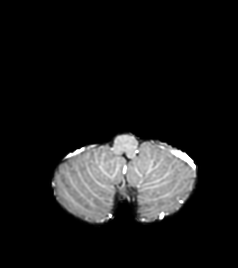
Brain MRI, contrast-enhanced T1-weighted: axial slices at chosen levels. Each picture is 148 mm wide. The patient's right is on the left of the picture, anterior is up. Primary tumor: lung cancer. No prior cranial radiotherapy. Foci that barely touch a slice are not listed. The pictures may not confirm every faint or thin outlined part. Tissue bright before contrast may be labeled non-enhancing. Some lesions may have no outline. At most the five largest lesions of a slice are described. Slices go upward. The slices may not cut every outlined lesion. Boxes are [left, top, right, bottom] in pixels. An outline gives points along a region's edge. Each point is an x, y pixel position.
Slice 1: No lesion marked on this slice.
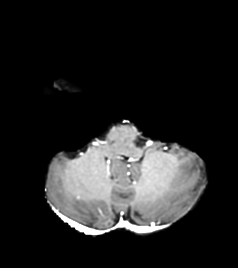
Slice 2: Enhancing lesion in the right cerebellar hemisphere, 3 mm.
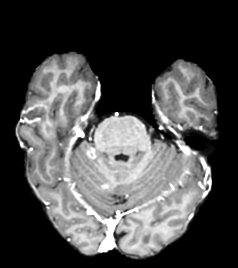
Slice 3: Enhancing metastasis in the right temporal lobe, 18 × 12 mm; enhancing nodule near the tentorium on the right, 8 × 7 mm; enhancing metastasis in the right medial cerebellum, 5 × 3 mm; metastatic lesion in the left occipital lobe, 6 × 4 mm, outline 147,235 150,236 150,241 147,244 144,244 142,241 143,238.
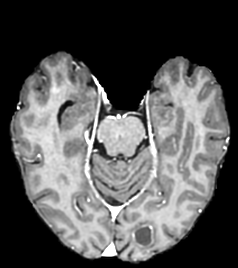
Slice 4: Metastatic lesion in the left occipital lobe, 16 × 16 mm, outline 142,225 152,225 154,229 154,244 151,243 138,247 137,243 133,241 131,233 138,230.
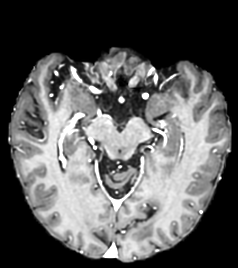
Slice 5: No metastasis is outlined at this level.
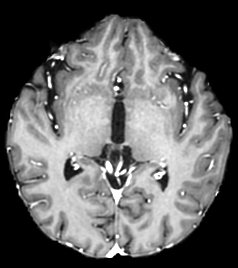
Slice 6: No lesion marked on this slice.
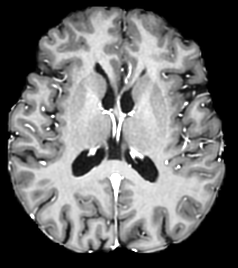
Slice 7: No metastasis recorded here.
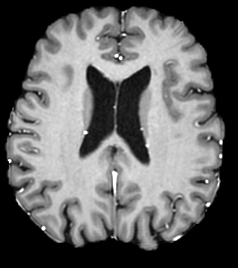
Slice 8: No metastasis recorded here.
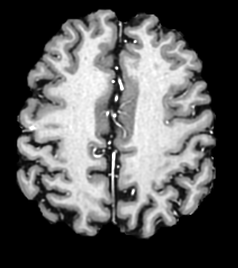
Slice 9: Metastasis in the right frontal lobe, 6 × 4 mm.
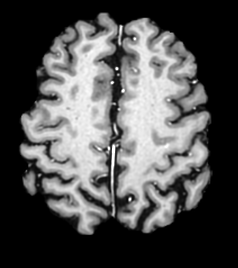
Slice 10: Enhancing nodule in the left frontoparietal region, 4 mm.
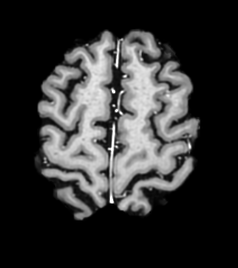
Slice 11: Enhancing lesion in the left frontal lobe, 3 mm.
{"metastases": "8, total 2.5 mL", "largest by volume": "16 × 16 mm in the left occipital lobe"}